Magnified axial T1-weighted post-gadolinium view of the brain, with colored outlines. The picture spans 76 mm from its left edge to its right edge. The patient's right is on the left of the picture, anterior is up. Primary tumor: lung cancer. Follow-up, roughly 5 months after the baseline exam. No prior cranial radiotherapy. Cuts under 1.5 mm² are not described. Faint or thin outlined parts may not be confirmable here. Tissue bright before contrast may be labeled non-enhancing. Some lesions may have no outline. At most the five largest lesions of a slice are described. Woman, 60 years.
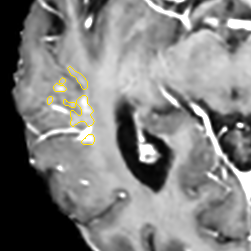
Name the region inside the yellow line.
An enhancing mass, 24 × 13 mm in seven parts, lies in the right temporal lobe.